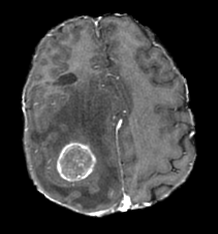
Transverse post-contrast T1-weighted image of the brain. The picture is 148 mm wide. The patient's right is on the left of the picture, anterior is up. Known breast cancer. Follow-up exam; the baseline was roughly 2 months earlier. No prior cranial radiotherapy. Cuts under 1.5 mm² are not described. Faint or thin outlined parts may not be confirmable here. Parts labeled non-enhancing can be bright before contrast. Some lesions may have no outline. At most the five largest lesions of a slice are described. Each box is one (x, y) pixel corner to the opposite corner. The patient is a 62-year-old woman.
Postoperative cavity in the right frontal lobe, 16 × 8 mm. Position: box (52, 73) to (75, 87). There is enhancement along the surgical cavity in the right frontal lobe, measuring 6 × 6 mm. It is faint on this slice. In the picture: box (49, 85) to (57, 94). There is a metastasis in the right frontoparietal region, measuring 31 × 28 mm. Location in the picture: box (55, 140) to (97, 184).